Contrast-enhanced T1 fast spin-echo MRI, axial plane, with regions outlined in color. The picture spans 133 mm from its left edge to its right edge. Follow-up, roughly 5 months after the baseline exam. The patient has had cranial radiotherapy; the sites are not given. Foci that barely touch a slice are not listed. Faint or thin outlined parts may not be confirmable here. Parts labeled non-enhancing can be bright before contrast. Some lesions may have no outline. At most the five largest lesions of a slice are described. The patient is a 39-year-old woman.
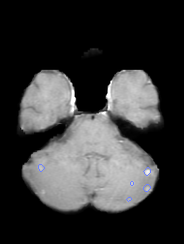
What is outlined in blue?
A poorly enhancing lesion, 5 mm, lies in the right cerebellar hemisphere. In the left cerebellar hemisphere there is a poorly enhancing lesion, 3 mm. A faint lesion, 2 mm, lies in the left cerebellar hemisphere. An enhancing metastasis, 5 × 4 mm, lies in the left cerebellar hemisphere. There is a poorly enhancing lesion in the left cerebellar hemisphere, measuring 5 mm.